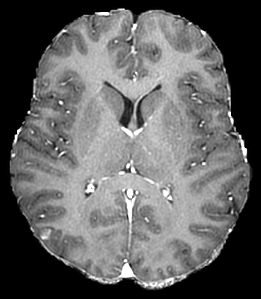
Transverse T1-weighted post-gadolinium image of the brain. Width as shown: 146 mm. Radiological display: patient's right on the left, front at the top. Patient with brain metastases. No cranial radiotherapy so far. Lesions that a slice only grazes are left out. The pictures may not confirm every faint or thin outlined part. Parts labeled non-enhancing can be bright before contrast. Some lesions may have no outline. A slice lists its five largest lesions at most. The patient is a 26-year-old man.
Findings: An enhancing metastasis, 7 × 5 mm, lies in the right cerebral hemisphere.
Impression: Enhancing lesion in the right cerebral hemisphere.